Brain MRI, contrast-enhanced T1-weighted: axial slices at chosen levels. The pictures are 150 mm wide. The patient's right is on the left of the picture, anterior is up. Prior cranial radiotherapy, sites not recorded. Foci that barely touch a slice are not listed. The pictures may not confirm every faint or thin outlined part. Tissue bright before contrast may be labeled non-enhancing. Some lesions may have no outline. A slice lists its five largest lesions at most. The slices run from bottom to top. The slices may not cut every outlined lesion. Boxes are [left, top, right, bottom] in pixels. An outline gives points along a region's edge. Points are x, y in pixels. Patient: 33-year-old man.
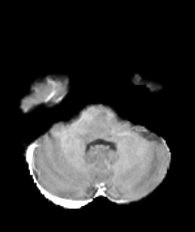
Slice 1: No lesion marked on this slice.
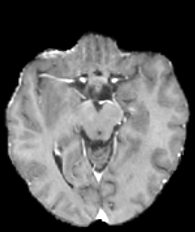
Slice 2: No metastasis recorded here.
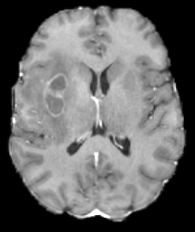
Slice 3: Lesion in the right cerebral hemisphere, 36 × 21 mm, outline 57,73 64,73 68,80 64,95 66,111 58,118 52,118 43,103 43,90 46,82.
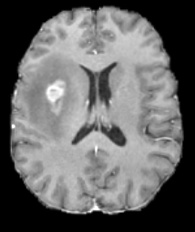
Slice 4: Ring-enhancing lesion in the right cerebral hemisphere, 29 × 17 mm, outline 54,79 64,79 67,82 67,94 64,96 63,107 58,116 49,111 49,103 45,97 47,85.
Findings: One metastasis of 36 × 21 mm (9.9 mL) lies in the right cerebral hemisphere.